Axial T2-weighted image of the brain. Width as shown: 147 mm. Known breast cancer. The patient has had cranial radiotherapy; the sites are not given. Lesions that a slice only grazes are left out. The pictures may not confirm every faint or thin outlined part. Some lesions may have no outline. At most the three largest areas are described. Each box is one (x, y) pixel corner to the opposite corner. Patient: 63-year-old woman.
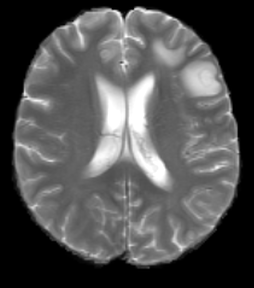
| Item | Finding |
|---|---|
| Edema 1 | 27 × 24 mm in the left frontal lobe; box (182, 61) to (223, 98) |
| Edema 2 | 22 × 16 mm in the left frontal lobe; box (151, 37) to (186, 69) |